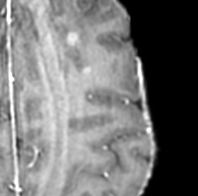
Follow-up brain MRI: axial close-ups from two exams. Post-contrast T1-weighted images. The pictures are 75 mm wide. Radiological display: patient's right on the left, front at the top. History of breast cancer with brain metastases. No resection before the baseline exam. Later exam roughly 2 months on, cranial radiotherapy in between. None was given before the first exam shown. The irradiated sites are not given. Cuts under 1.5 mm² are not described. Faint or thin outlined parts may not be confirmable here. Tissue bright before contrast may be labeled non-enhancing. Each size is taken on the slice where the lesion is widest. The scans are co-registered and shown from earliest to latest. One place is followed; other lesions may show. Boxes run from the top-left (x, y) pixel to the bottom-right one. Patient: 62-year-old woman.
First exam: 4 mm, 0.01 mL, box (84, 68) to (92, 72).
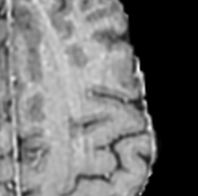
Second exam: no lesion outlined at this place.
Findings: Target: a metastasis in the left frontal lobe. On the second exam, it has no outline now; it measured 4 mm.
Impression: Lesion in the left frontal lobe: no longer outlined.